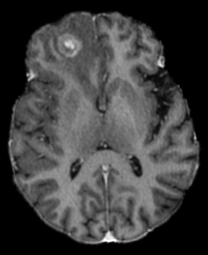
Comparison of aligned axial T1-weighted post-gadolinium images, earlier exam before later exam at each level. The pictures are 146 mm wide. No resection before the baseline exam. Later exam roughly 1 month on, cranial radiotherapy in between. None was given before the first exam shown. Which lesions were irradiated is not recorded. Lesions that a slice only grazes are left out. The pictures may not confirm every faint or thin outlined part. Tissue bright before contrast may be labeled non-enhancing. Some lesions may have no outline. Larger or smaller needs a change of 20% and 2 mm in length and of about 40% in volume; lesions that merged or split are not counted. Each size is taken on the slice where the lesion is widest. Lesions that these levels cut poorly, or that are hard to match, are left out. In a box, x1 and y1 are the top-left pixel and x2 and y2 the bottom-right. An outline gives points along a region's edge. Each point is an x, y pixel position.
Level 1, earlier: lesion in the right frontal lobe, 20 mm, box x1=58 y1=32 x2=84 y2=58.
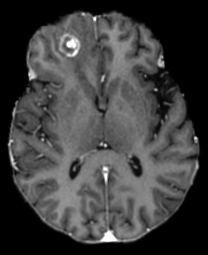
Level 1, later: the lesion in the right frontal lobe shows no clear change in size (19 mm, previously 20 mm), box x1=59 y1=32 x2=80 y2=57.
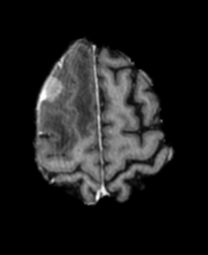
Level 2, earlier: lesion in the right frontal lobe, 51 mm, outline 56,64 58,64 57,70 53,75 55,77 57,77 62,82 63,85 62,92 55,98 54,101 44,100 42,102 41,112 39,113 40,115 39,116 39,130 37,130 37,103 39,100 39,95 42,90 42,87 44,85 44,82.
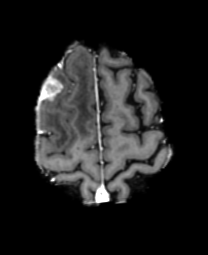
Level 2, later: the lesion in the right frontal lobe measures 42 mm against 51 mm before (volume 8.4 to 7.5 mL), parts at outline 53,72 52,75 63,83 63,89 59,92 54,101 44,99 42,100 42,102 40,103 41,105 39,105 39,123 36,125 37,119 35,108 37,105 37,101 42,90 42,85 44,81 and box x1=54 y1=68 x2=57 y2=72.
- Outlined metastases on the whole exam: two earlier, two now.
- Their volume is 10 mL, previously 11 mL.
- Among the lesions described: one stable.